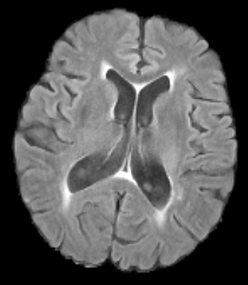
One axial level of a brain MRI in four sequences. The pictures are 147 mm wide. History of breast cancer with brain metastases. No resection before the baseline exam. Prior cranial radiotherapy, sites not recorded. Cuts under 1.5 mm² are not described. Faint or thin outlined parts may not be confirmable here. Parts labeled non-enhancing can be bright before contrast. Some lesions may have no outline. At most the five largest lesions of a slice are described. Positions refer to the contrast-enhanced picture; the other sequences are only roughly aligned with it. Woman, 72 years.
FLAIR image.
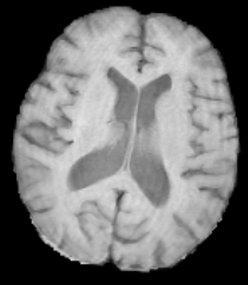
Pre-contrast T1-weighted image.
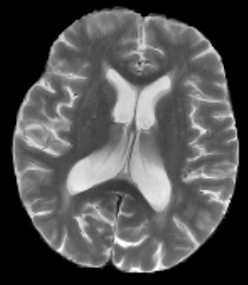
T2-weighted image.
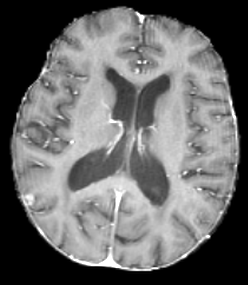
Contrast-enhanced T1-weighted image.
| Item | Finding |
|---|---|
| Lesion 1 | enhancing lesion in the right temporoparietal region, 9 × 7 mm |